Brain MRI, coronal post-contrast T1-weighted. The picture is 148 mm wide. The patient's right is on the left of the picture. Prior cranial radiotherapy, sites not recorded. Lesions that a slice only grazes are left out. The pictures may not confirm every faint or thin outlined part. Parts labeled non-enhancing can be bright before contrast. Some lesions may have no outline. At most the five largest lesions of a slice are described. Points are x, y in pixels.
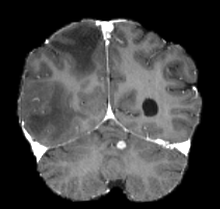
{"lesion 1": "enhancing lesion in the left medial cerebellum, 8 × 7 mm; (121, 145)"}